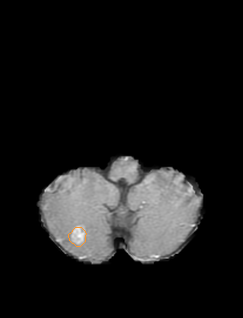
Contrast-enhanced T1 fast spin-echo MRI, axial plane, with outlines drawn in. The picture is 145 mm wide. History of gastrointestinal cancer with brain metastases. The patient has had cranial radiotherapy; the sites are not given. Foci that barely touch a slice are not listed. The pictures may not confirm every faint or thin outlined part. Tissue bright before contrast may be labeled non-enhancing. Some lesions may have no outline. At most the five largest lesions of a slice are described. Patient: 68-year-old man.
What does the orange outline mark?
There is an enhancing metastasis in the right cerebellar hemisphere, measuring 11 × 10 mm.